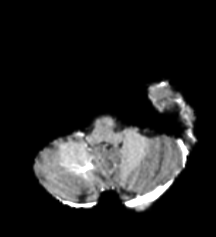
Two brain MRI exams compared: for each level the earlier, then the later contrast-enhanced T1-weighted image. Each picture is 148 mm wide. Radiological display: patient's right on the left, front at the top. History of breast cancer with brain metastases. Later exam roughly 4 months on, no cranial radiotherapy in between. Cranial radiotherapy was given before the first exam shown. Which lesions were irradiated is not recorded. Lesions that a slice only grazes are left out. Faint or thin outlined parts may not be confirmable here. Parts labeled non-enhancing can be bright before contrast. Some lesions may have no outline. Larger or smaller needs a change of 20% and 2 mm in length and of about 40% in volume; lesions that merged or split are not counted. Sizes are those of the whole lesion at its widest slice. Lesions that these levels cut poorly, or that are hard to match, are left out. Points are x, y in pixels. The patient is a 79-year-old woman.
Level 1, earlier: enhancement along the surgical cavity in the brainstem, 4 mm, (99, 139).
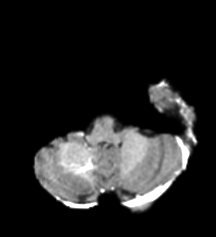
Level 1, later: the enhancing tissue at the cavity margin in the brainstem has a volume of 0.03 mL, previously 0.04 mL, (99, 139).
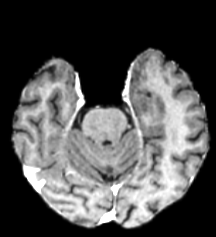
Level 2, earlier: lesion in the left temporal lobe, 3 mm, faint, (195, 128).
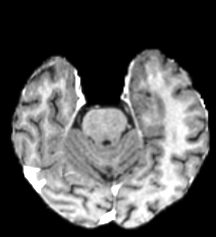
Level 2, later: the lesion in the left temporal lobe measures 3 mm, previously 3 mm (volume 0.004 to 0.005 mL), (195, 129).
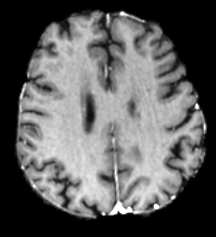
Level 3, earlier: lesion in the right frontal lobe, 4 mm, faint, (53, 49).
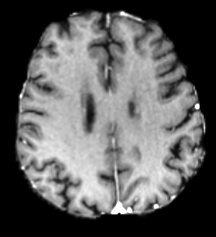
Level 3, later: the lesion in the right frontal lobe is about the same size (4 and 5 mm), (52, 49).
Outlined metastases on the whole exam apart from tissue at the site of surgery: two earlier, two now. Their volume is 0.02 mL, previously 0.02 mL. Among the lesions described: one stable.